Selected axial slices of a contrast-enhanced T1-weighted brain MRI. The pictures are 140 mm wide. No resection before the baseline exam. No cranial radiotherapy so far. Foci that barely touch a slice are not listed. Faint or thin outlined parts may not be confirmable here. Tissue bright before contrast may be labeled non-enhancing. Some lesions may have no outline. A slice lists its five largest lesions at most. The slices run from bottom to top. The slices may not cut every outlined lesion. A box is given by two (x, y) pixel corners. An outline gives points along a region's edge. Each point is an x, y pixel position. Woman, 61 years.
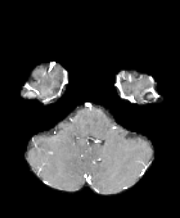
Slice 1: Enhancing metastasis in the right cerebellar hemisphere, 4 mm.
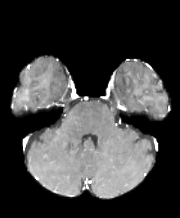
Slice 2: Lesion in the right cerebellar hemisphere, 3 mm, box (42, 155)-(45, 158); faint lesion in the right cerebellar hemisphere, 2 mm, box (58, 177)-(60, 179); poorly enhancing lesion in the left cerebellar hemisphere, 3 mm, box (111, 165)-(114, 168); faint lesion in the left cerebellar hemisphere, 2 mm, box (125, 183)-(128, 186).
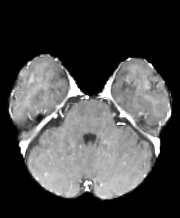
Slice 3: Poorly enhancing lesion in the right cerebellar hemisphere, 3 mm, box (45, 172)-(48, 176).
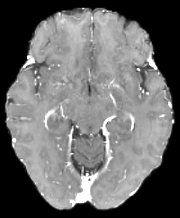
Slice 4: Poorly enhancing lesion in the right frontal lobe, 3 mm, box (63, 18)-(66, 21).
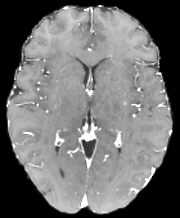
Slice 5: Poorly enhancing lesion in the right frontal lobe, 2 mm, box (66, 41)-(68, 44); enhancing lesion in the left deep gray matter, 4 mm; lesion in the left temporoparietal region, 2 mm, box (157, 109)-(159, 111).
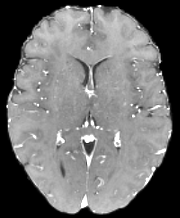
Slice 6: Enhancing metastasis in the right occipital lobe, 4 mm; faint lesion in the right frontal lobe, 2 mm, box (66, 41)-(69, 44); poorly enhancing lesion in the left deep gray matter, 3 mm, box (123, 102)-(126, 105).
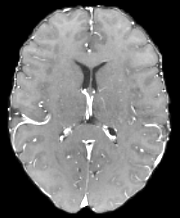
Slice 7: Faint lesion in the right occipital lobe, 2 mm, box (60, 195)-(62, 197); lesion in the left frontal lobe, 3 mm, box (119, 25)-(120, 29); lesion in the left frontal lobe, 3 mm, box (126, 27)-(129, 30).
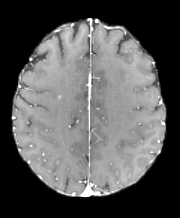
Slice 8: Lesion in the right frontal lobe, 4 mm, box (57, 95)-(62, 99).
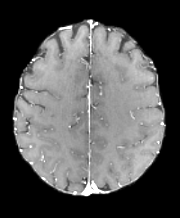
Slice 9: Lesion in the right frontal lobe, 3 mm, box (44, 92)-(47, 95).
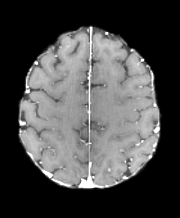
Slice 10: Faint lesion in the left frontal region, 3 mm, box (137, 63)-(140, 66).
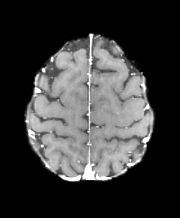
Slice 11: Faint lesion in the left frontoparietal region, 5 mm, box (114, 111)-(120, 114).
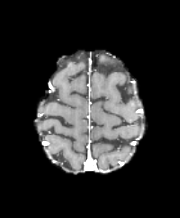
Slice 12: Lesion in the left frontoparietal region, 2 mm, box (129, 120)-(131, 122); enhancing lesion in the left frontal lobe, 4 mm.
- Outlined metastases on these slices: 20.
- The largest by volume lies in the left frontal lobe and measures 3 mm.